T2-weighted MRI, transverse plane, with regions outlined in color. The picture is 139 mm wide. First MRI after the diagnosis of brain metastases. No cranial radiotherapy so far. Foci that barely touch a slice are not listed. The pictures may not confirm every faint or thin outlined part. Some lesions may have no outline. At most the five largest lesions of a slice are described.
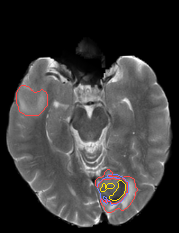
Blue: tumor; yellow: non-enhancing core; red: edema.
- In the left cerebral hemisphere there is a metastasis, 24 × 22 mm. Bright T2/FLAIR signal (edema) of 33 × 20 mm is outlined beside it.